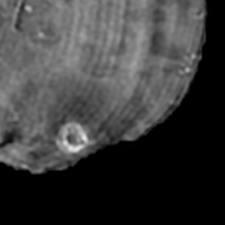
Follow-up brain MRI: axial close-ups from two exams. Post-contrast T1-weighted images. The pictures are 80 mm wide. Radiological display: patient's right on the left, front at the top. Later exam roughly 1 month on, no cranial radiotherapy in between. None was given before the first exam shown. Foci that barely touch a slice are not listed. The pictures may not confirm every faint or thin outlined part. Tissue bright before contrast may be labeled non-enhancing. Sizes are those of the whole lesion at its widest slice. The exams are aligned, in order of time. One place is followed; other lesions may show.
First exam: 13 × 12 mm, 0.69 mL.
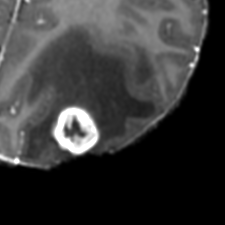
Second exam: 18 × 17 mm, 2.9 mL.
Target: a metastasis in the left parieto-occipital region. On the second exam, it has grown from 13 to 18 mm (volume 0.69 to 2.9 mL).